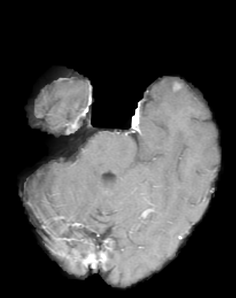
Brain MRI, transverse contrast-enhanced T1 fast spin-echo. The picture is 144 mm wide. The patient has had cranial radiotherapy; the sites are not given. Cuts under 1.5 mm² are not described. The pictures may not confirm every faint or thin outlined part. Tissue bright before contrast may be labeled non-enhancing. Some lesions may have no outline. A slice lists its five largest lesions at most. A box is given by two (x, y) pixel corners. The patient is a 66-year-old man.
Findings: In the left temporal lobe there is a lesion, 9 × 8 mm. It barely stands out from the surrounding brain here. Position: box (172, 80)-(186, 94).
Impression: Poorly enhancing lesion in the left temporal lobe.